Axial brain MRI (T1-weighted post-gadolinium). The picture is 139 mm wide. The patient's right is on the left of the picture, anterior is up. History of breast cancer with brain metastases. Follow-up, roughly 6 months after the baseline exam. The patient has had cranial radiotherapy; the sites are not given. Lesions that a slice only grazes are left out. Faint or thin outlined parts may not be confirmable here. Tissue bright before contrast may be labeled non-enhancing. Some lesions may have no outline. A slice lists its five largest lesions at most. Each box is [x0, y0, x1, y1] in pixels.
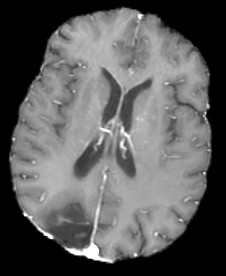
Postoperative cavity in the right parieto-occipital region, 27 × 26 mm. Position: box [49, 208, 92, 251]. Enhancement along the surgical cavity, 9 × 4 mm, lies in the right parieto-occipital region. It barely stands out from the surrounding brain here. Location in the picture: box [58, 217, 72, 222]. There is enhancement along the surgical cavity in the right parieto-occipital region, measuring 3 mm. Its enhancement is faint at this level. Location in the picture: box [85, 222, 89, 224].